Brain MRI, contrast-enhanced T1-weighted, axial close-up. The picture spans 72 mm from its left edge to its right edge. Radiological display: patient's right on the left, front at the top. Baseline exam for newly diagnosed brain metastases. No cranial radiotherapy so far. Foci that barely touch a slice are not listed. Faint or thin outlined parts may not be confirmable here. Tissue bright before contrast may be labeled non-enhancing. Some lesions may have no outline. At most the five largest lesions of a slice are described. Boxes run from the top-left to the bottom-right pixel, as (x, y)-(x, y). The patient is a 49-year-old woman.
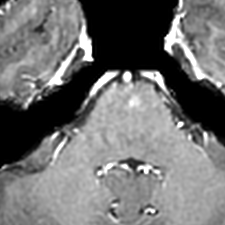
In the brainstem there is an enhancing metastasis, 5 × 5 mm. Position: box (127, 94)-(142, 109).